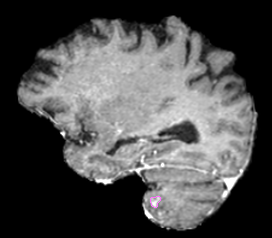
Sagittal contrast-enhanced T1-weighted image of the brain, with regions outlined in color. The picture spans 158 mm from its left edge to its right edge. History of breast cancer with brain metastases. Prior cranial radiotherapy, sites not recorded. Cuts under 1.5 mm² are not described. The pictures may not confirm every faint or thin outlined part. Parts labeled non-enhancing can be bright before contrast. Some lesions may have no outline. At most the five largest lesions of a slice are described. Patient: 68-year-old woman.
Magenta: tumor.
Findings: In the left cerebellar hemisphere there is an enhancing metastasis, 7 × 6 mm.